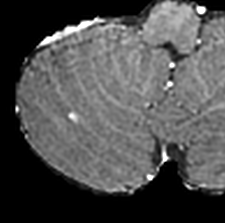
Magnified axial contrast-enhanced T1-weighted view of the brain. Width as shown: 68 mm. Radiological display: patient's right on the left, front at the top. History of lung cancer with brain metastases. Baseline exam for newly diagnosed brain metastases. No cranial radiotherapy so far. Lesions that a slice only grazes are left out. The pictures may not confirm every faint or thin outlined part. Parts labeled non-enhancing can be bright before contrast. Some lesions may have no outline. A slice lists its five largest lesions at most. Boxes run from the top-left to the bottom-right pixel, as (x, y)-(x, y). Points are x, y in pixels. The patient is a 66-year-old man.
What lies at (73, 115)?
In the right cerebellar hemisphere there is an enhancing metastasis, 4 mm.
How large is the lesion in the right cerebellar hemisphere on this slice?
About 4 mm.